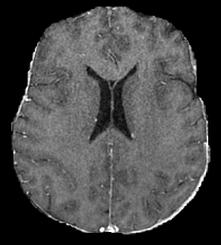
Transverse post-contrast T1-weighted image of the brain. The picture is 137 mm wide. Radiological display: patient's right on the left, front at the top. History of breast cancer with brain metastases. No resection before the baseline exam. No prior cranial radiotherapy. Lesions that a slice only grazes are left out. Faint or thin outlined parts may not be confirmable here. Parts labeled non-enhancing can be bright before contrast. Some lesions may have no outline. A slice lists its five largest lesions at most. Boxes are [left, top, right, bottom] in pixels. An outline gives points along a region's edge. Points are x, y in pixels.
Findings: Three lesions are outlined on this slice. A sheet-like enhancing lesion over the right frontotemporal region measures 53 mm from end to end in three parts. Position: parts at outline 28,87 28,99 27,100 28,102 22,107 22,110 20,113 20,118 13,124 14,117 17,114 18,108 22,101 22,96 25,94 25,89 and box [28, 69, 33, 86] and outline 39,42 38,49 37,50 37,53 34,59 34,63 33,64 33,66 30,67 30,62 33,59 32,54 35,50 35,48. Over the right parieto-occipital region there is a plaque-like enhancing deposit, 29 mm from end to end in three parts. In the picture: parts at box [48, 215, 55, 219] and box [58, 220, 63, 223] and outline 66,223 70,223 72,225 75,225 78,227 81,227 86,231 90,231 91,233 84,233 81,231 77,230 70,225 66,225. There is a sheet-like enhancing lesion over the left cerebral hemisphere, measuring 96 mm from end to end in three parts. In the picture: parts at box [126, 233, 130, 234] and outline 207,127 208,144 211,150 211,157 209,160 206,176 195,197 173,219 169,220 162,225 159,225 158,227 155,227 150,231 132,233 132,231 140,231 147,227 151,227 156,224 158,220 161,221 170,217 175,210 180,207 191,196 191,194 197,187 201,176 205,172 205,167 207,165 206,145 204,144 207,140 and outline 199,98 203,100 204,104 206,106 205,108 206,108 205,112 207,114 206,116 208,117 207,119 207,121 205,121 205,118 203,115 203,110 201,107 201,104 199,101.
Impression: Multiple brain metastases.